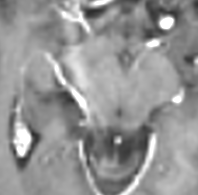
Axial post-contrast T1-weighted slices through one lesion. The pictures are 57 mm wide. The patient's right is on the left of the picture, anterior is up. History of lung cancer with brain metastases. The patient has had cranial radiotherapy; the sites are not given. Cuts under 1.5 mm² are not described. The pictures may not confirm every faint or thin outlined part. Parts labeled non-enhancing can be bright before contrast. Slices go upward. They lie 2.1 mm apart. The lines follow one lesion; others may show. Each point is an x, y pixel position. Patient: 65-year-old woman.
Slice 1: the lesion has no outline here.
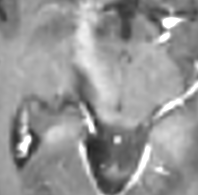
Slice 2: 7 × 5 mm, (54, 134).
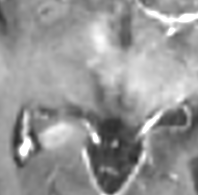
Slice 3: 11 × 8 mm, (55, 135).
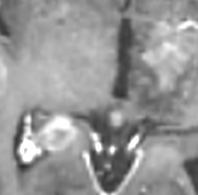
Slice 4: 15 × 10 mm, (59, 132).
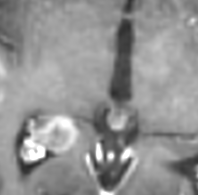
Slice 5: 12 × 12 mm, with a non-enhancing core, (59, 134).
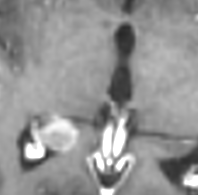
Slice 6: 14 × 11 mm, (59, 134).
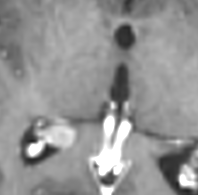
Slice 7: 12 × 10 mm, (59, 134).
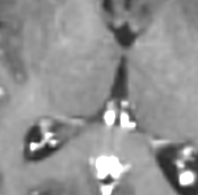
Slice 8: 8 × 4 mm in two parts, faint, parts at (50, 138) and (63, 134).
The images show an enhancing metastasis in the right cerebral hemisphere. Overall size: 15 × 10 mm axially, 14 mm craniocaudally; volume 1.0 mL. About 6% of the lesion does not enhance.